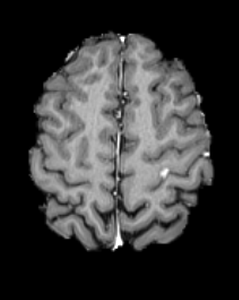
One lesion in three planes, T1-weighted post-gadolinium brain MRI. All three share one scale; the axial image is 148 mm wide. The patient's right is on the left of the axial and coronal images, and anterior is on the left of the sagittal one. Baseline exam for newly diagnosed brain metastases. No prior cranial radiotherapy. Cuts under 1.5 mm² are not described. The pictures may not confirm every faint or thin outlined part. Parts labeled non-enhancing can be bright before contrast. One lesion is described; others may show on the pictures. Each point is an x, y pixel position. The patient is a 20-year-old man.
Axial: 8 × 7 mm, (163, 173).
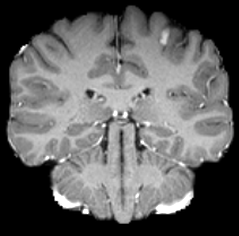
Coronal: 12 × 6 mm, (166, 31).
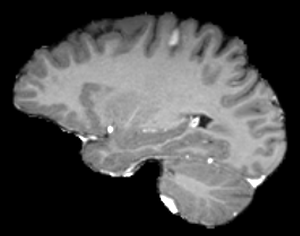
Sagittal: 12 × 7 mm, (174, 36).
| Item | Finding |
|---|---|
| Lesion | enhancing metastasis in the left frontoparietal region |
| Size | 8 × 7 mm axial, 11 mm high, 0.21 mL |